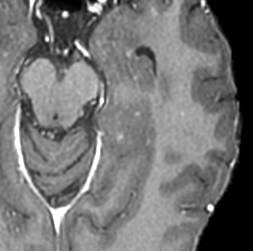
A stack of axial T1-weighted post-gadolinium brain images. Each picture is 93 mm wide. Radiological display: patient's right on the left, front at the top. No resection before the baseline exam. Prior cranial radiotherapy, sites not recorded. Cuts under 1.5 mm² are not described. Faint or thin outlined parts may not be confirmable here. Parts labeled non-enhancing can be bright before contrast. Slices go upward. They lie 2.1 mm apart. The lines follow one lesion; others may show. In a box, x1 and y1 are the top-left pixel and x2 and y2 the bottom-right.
Slice 1: the lesion has no outline here.
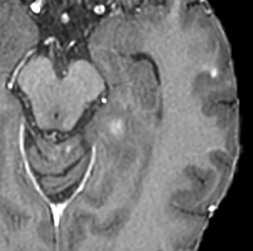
Slice 2: 7 × 6 mm, box x1=108 y1=119 x2=123 y2=137.
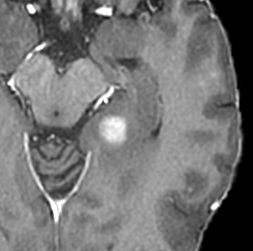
Slice 3: 12 × 11 mm, box x1=98 y1=117 x2=127 y2=144.
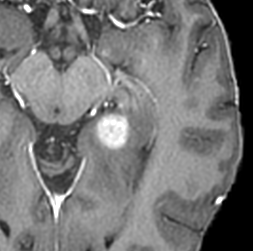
Slice 4: 14 × 13 mm, box x1=96 y1=113 x2=129 y2=150.
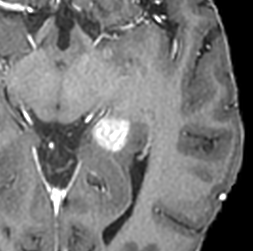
Slice 5: 15 × 14 mm, box x1=91 y1=117 x2=131 y2=152.
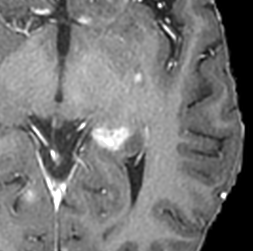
Slice 6: 15 × 10 mm, box x1=91 y1=124 x2=131 y2=152.
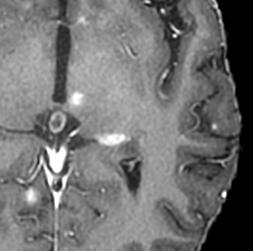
Slice 7: 13 × 6 mm, box x1=95 y1=131 x2=129 y2=148.
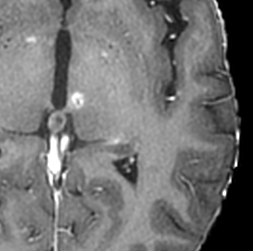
Slice 8: 6 × 4 mm, faint, box x1=105 y1=136 x2=121 y2=146.
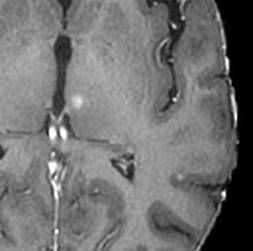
Slice 9: the lesion has no outline here.
- There is an enhancing metastasis in the left cerebral hemisphere.
- Overall size: 15 × 14 mm axially, 15 mm craniocaudally; volume 1.2 mL.